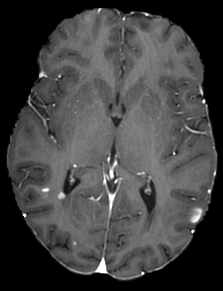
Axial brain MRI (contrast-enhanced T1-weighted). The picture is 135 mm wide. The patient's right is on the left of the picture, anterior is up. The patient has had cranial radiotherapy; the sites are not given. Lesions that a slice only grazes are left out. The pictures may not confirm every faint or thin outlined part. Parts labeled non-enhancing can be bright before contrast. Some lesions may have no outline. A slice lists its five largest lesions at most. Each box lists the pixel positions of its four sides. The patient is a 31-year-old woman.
- Four lesions are outlined on this slice.
- A metastasis in the right temporal lobe measures 5 mm. Location in the picture: box left=42, top=187, right=49, bottom=193.
- An enhancing lesion, 6 × 5 mm, lies in the right cerebral hemisphere. Location in the picture: box left=58, top=192, right=66, bottom=200.
- An enhancing nodule, 4 mm, lies in the right parieto-occipital region. Position: box left=72, top=240, right=77, bottom=246.
- A metastasis in the left temporoparietal region measures 11 × 7 mm. Location in the picture: box left=189, top=208, right=203, bottom=224.